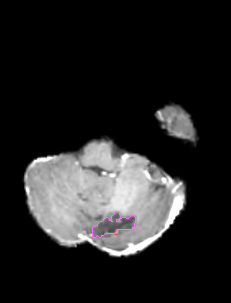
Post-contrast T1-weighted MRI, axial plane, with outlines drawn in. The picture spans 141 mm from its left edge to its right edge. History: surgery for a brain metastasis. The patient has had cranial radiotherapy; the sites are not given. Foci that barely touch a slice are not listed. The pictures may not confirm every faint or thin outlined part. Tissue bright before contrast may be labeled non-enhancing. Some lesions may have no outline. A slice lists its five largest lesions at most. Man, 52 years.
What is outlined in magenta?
A resection cavity of 28 × 14 mm lies in the left cerebellar hemisphere.
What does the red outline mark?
Enhancing tissue at the cavity margin in the left cerebellar hemisphere measures 3 mm. Its enhancement is faint at this level.